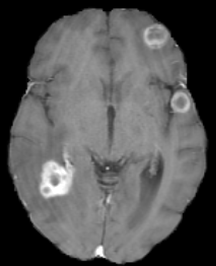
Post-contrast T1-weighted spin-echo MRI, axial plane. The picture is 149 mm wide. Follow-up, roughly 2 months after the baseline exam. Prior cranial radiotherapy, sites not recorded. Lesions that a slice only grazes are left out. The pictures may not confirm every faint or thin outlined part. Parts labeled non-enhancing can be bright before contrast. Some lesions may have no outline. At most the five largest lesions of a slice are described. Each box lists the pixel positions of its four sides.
- Three lesions are outlined on this slice.
- An enhancing lesion, 26 × 26 mm, lies in the right temporoparietal region. It is partly non-enhancing. In the picture: box left=41, top=159, right=74, bottom=194.
- There is an enhancing metastasis in the left frontal lobe, measuring 19 × 17 mm. A non-enhancing core lies within it. Location in the picture: box left=143, top=27, right=170, bottom=51.
- There is an enhancing metastasis in the left frontotemporal region, measuring 16 × 14 mm. It is ring-enhancing. Position: box left=172, top=92, right=191, bottom=113.